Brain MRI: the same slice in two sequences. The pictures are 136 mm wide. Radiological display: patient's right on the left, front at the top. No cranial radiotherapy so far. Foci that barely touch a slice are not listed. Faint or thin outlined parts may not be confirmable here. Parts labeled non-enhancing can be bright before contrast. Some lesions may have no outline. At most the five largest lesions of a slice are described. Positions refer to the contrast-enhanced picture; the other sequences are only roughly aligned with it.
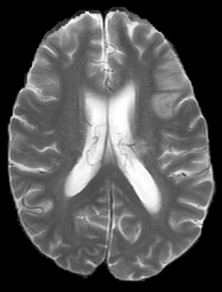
T2-weighted image.
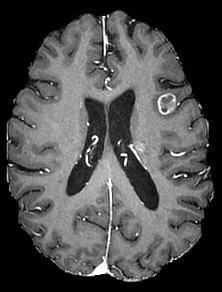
T1-weighted post-gadolinium image.
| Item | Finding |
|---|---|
| Lesions on this slice | 2 |
| Lesion 1 | enhancing metastasis in the left deep gray matter, 7 × 6 mm, edema 11 × 7 mm beside it |
| Lesion 2 | metastatic lesion in the left frontal lobe, 15 × 13 mm, partly non-enhancing, edema 22 × 18 mm |